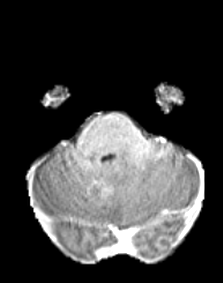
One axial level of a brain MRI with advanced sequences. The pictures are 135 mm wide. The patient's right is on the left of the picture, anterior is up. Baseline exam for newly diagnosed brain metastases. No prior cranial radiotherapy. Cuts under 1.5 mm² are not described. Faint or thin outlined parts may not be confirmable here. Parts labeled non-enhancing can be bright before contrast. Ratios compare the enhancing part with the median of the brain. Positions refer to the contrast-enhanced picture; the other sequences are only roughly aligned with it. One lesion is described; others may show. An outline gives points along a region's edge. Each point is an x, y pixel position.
Post-contrast T1-weighted image.
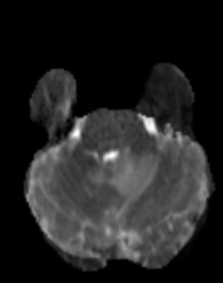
ADC map.
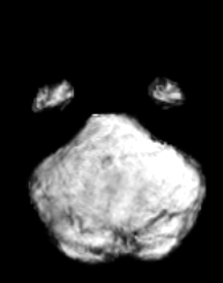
Susceptibility-weighted image.
Findings: A lesion in the right cerebellar hemisphere measures 19 × 15 mm. In the picture: outline 94,180 109,181 117,188 114,196 107,203 103,203 101,201 100,201 99,203 97,201 92,200 86,194 86,189 90,186. The ADC of the enhancing part is about 0.9 times that of brain. There is no marked susceptibility signal loss in it.